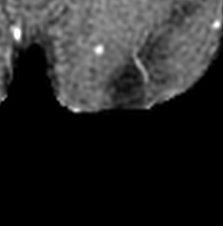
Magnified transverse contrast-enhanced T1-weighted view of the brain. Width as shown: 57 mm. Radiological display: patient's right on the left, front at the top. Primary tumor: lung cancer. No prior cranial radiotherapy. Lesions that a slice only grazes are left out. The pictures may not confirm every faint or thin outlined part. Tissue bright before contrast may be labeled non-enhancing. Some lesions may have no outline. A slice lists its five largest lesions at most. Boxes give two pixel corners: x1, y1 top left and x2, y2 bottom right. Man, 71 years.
There is an enhancing metastasis in the left cerebellar hemisphere, measuring 4 mm. In the picture: box x1=93 y1=43 x2=104 y2=57.